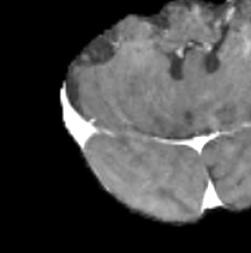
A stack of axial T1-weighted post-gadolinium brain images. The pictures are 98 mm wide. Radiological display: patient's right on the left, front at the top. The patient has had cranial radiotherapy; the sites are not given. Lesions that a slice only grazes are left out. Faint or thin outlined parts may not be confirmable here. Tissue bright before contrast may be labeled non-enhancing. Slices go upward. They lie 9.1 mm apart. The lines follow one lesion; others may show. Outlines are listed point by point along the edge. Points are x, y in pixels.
Slice 1: the lesion has no outline here.
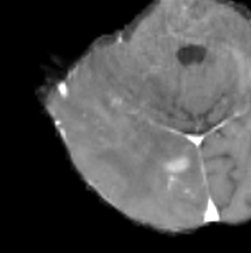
Slice 2: 14 × 8 mm, with a part labeled non-enhancing, outline (175, 155) (187, 155) (190, 157) (191, 167) (185, 173) (177, 175) (173, 180) (166, 182) (160, 177) (160, 166) (163, 162) (172, 160).
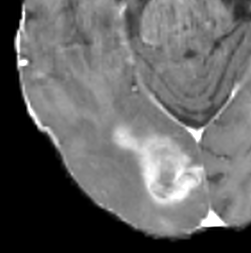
Slice 3: 47 × 28 mm in two parts, with a part labeled non-enhancing, parts at outline (135, 121) (144, 121) (158, 133) (167, 134) (195, 164) (203, 164) (205, 179) (183, 209) (163, 209) (155, 204) (144, 189) (133, 153) (116, 148) (112, 142) (116, 125) (131, 126) and outline (161, 216) (166, 216) (174, 222) (175, 228) (173, 232) (166, 232) (157, 226) (157, 218).
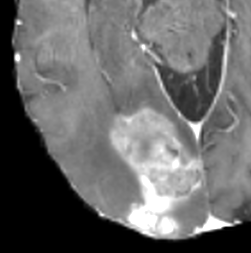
Slice 4: 53 × 35 mm, with a part labeled non-enhancing, outline (139, 106) (167, 116) (188, 155) (205, 166) (198, 192) (171, 212) (181, 223) (174, 240) (125, 225) (125, 212) (139, 199) (138, 184) (107, 135) (116, 116).
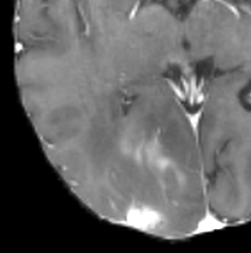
Slice 5: 42 × 27 mm in two parts, with a part labeled non-enhancing, parts at outline (128, 126) (134, 128) (134, 132) (141, 139) (151, 139) (157, 134) (167, 155) (174, 157) (184, 169) (186, 174) (186, 186) (184, 188) (178, 186) (173, 171) (169, 170) (162, 178) (166, 183) (166, 197) (163, 198) (160, 186) (161, 178) (150, 165) (148, 163) (137, 164) (130, 157) (121, 154) (119, 135) and outline (132, 204) (153, 205) (166, 217) (166, 221) (154, 229) (133, 227) (126, 221) (126, 211).
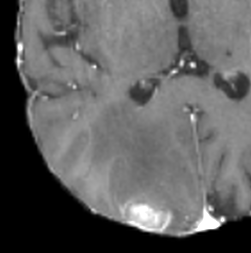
Slice 6: 21 × 11 mm, with a part labeled non-enhancing, outline (127, 200) (152, 203) (160, 209) (168, 210) (173, 215) (173, 221) (165, 232) (154, 232) (147, 227) (140, 227) (121, 213) (121, 206).
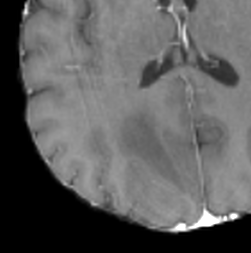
Slice 7: the lesion has no outline here.
There is a metastatic lesion in the right parieto-occipital region. Overall size: 53 × 35 mm axially, 46 mm craniocaudally; volume 22 mL. The part labeled non-enhancing makes up 40% of its volume.